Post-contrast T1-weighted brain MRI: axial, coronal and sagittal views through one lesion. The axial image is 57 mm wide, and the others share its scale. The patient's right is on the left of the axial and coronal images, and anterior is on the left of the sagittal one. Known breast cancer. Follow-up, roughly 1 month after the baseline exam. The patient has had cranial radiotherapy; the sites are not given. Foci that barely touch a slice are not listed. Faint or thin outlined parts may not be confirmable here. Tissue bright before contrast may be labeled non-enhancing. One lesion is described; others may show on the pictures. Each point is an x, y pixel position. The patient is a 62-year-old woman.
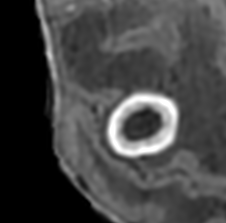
Axial: 20 × 18 mm, (145, 123).
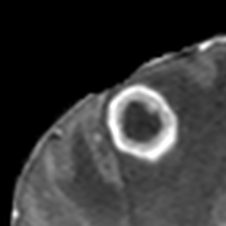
Coronal: 21 × 19 mm, (142, 124).
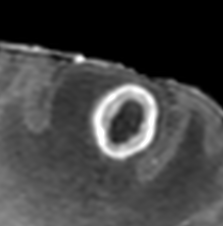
Sagittal: 21 × 18 mm, (124, 120).
Findings: The images show a metastasis in the right frontoparietal region. It measures 20 × 18 mm in the axial plane and 22 mm in total height, with a volume of 3.5 mL. The non-enhancing core makes up 23% of its volume.